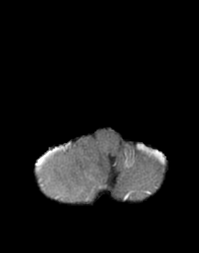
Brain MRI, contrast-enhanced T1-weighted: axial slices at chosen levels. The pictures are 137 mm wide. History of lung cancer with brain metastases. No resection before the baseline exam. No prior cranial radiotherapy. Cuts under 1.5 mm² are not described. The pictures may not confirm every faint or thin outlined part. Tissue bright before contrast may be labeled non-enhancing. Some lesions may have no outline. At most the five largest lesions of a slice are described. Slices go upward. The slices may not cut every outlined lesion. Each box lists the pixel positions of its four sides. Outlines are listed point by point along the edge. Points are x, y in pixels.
Slice 1: No lesion marked on this slice.
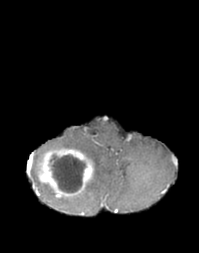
Slice 2: Centrally non-enhancing metastasis in the right posterior fossa, 38 × 34 mm, outline (61, 149) (81, 152) (93, 168) (84, 190) (73, 197) (56, 198) (53, 188) (39, 178) (45, 154).
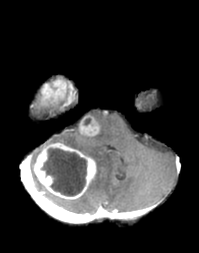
Slice 3: Ring-enhancing metastasis in the right posterior fossa, 44 × 39 mm, outline (58, 142) (77, 149) (96, 163) (96, 175) (86, 192) (76, 200) (53, 195) (33, 172) (37, 155) (49, 144); metastatic lesion in the right temporal lobe, 20 × 16 mm, outline (55, 82) (63, 82) (66, 84) (66, 97) (58, 102) (54, 102) (52, 99) (42, 101) (42, 87) (47, 83) (52, 84); enhancing metastasis in the right side of the brainstem, 16 × 15 mm, outline (86, 114) (92, 114) (102, 128) (94, 138) (80, 133) (78, 124).
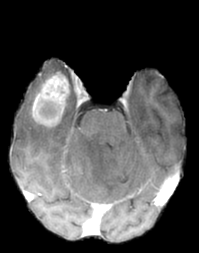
Slice 4: Lesion in the right temporal lobe, 41 × 24 mm, outline (60, 71) (68, 78) (71, 91) (65, 112) (56, 127) (40, 127) (32, 121) (32, 101) (42, 84); enhancing mass in the right posterior fossa, 3 mm, box left=62, top=169, right=66, bottom=173.
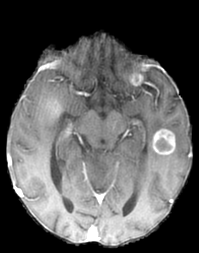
Slice 5: Metastasis in the right temporal lobe, 18 × 15 mm, outline (46, 96) (57, 99) (63, 109) (61, 117) (53, 122) (46, 122) (43, 119) (41, 101); enhancing metastasis in the left frontotemporal region, 11 × 10 mm, outline (133, 72) (142, 73) (144, 76) (144, 80) (139, 86) (133, 86) (129, 81) (129, 76); enhancing lesion in the left temporal lobe, 20 × 19 mm, outline (159, 129) (169, 129) (175, 134) (176, 149) (173, 154) (159, 155) (152, 149) (153, 135).
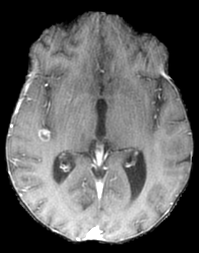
Slice 6: Enhancing nodule in the right temporo-insular region, 10 × 10 mm, outline (40, 129) (48, 129) (51, 132) (51, 139) (48, 142) (42, 142) (38, 138) (37, 133).
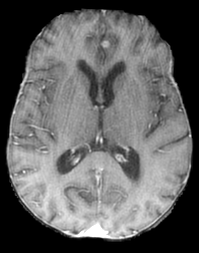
Slice 7: Enhancing metastasis in the paramedian frontal region, 6 × 5 mm, outline (102, 41) (109, 41) (110, 43) (109, 47) (103, 48) (101, 45).
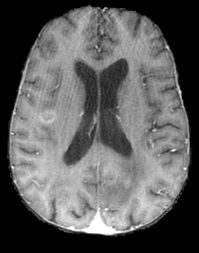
Slice 8: Poorly enhancing lesion in the right cerebral hemisphere, 13 × 12 mm, outline (45, 109) (52, 109) (56, 112) (56, 121) (51, 125) (43, 124) (38, 117) (40, 112); poorly enhancing lesion in the left frontoparietal region, 2 mm, box left=127, top=181, right=129, bottom=184.
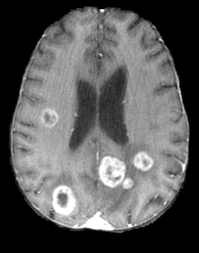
Slice 9: Metastatic lesion in the right cerebral hemisphere, 14 × 13 mm, outline (43, 109) (54, 109) (58, 113) (58, 122) (54, 127) (45, 127) (42, 124) (41, 113); metastasis in the right parietal lobe, 22 × 18 mm, outline (59, 185) (71, 188) (76, 197) (76, 208) (70, 215) (60, 215) (53, 209) (53, 190); enhancing mass in the left frontoparietal region, 29 × 21 mm, outline (107, 155) (117, 157) (126, 164) (125, 177) (133, 181) (132, 188) (124, 189) (121, 185) (109, 188) (101, 182) (98, 178) (98, 167) (101, 159); enhancing lesion in the left frontoparietal region, 15 × 13 mm, outline (141, 151) (147, 152) (154, 160) (152, 168) (146, 172) (137, 169) (133, 165) (134, 155).
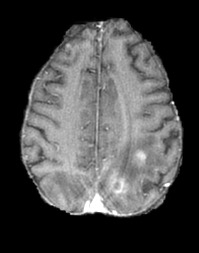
Slice 10: Faint lesion in the right parietal lobe, 5 × 4 mm, outline (63, 198) (63, 199) (65, 200) (66, 205) (61, 205) (60, 204) (61, 202) (61, 199); enhancing lesion in the right frontal lobe, 4 mm, box left=66, top=43, right=71, bottom=48; centrally non-enhancing metastasis in the left frontoparietal region, 16 × 15 mm, outline (114, 175) (127, 179) (130, 190) (126, 195) (115, 195) (109, 191) (109, 182); enhancing metastasis in the left frontoparietal region, 8 × 6 mm, outline (141, 151) (146, 154) (146, 159) (144, 161) (141, 161) (137, 157) (137, 152).
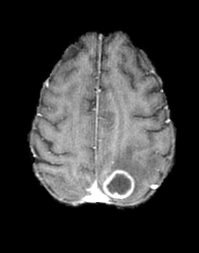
Slice 11: Ring-enhancing lesion in the left frontoparietal region, 23 × 21 mm, outline (116, 169) (128, 172) (134, 179) (134, 191) (128, 198) (115, 199) (103, 191) (103, 182).
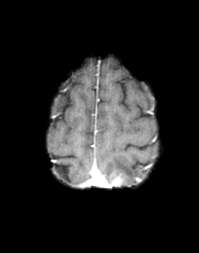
Slice 12: Enhancing lesion in the left frontoparietal region, 10 × 7 mm, outline (120, 175) (124, 179) (124, 184) (119, 187) (112, 186) (112, 180).
The exam shows 13 outlined metastases, 62 mL in all. The largest by volume, 44 × 39 mm, is in the right posterior fossa.